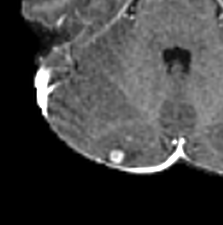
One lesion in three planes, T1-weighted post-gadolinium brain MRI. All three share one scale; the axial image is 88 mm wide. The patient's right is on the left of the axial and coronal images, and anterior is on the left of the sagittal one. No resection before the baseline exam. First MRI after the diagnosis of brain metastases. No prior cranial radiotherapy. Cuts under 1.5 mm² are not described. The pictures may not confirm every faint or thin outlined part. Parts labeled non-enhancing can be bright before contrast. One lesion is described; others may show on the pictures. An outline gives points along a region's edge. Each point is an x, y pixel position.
Axial: 7 × 6 mm, outline 114,148 124,151 125,159 122,163 115,163 111,160 111,151.
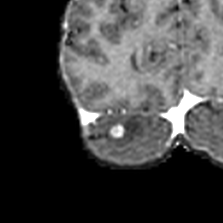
Coronal: 7 × 6 mm, outline 119,122 124,125 125,133 116,140 111,137 111,126.
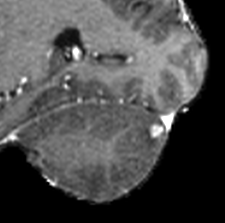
Sagittal: 8 × 6 mm, outline 153,122 159,122 163,127 161,140 150,139 148,128.
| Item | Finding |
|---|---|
| Lesion | enhancing nodule in the right cerebellar hemisphere |
| Size | 7 × 6 mm axial, 8 mm high, 0.12 mL |